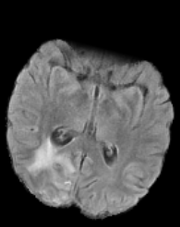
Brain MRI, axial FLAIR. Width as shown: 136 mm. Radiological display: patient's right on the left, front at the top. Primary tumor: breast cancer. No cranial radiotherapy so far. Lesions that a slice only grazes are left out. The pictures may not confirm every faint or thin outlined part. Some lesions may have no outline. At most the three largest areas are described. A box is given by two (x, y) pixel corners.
{"edema 1": "54 × 35 mm in the right parieto-occipital region; box (28, 135)-(76, 204)"}